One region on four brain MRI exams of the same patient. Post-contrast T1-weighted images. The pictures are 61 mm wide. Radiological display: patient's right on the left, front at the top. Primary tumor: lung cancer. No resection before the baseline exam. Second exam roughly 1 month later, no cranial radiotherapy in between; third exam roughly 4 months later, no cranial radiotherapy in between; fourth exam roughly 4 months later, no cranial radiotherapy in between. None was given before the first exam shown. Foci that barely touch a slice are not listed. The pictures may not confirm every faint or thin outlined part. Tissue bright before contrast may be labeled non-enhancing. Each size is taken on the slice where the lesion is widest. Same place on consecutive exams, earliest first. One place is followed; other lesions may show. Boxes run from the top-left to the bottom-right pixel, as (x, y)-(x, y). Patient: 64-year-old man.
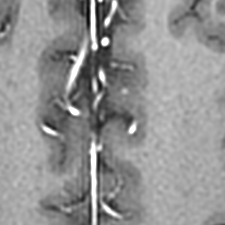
First exam: 2 mm, 0.003 mL, box (120, 89)-(128, 95).
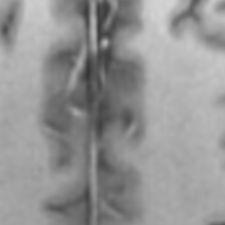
Second exam: no lesion outlined at this place.
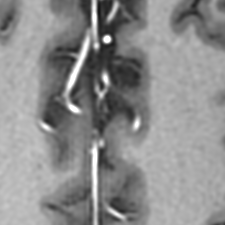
Third exam: no lesion outlined at this place.
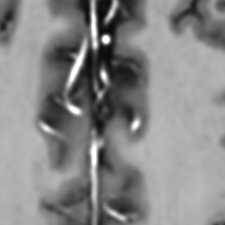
Fourth exam: no lesion outlined at this place.
Findings: Target: a metastasis in the left frontal lobe. On the second exam, it is no longer outlined (previously 2 mm). On the third exam, it still has no outline. On the fourth exam, it still has no outline.
Impression: Lesion in the left frontal lobe: no longer outlined.